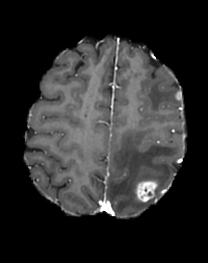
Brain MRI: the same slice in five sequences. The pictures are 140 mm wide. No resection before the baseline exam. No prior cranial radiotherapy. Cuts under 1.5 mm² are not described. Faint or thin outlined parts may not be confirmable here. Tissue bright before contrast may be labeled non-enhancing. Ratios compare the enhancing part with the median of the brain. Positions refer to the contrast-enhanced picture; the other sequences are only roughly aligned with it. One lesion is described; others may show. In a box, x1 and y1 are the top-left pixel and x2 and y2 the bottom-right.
T1-weighted post-gadolinium image.
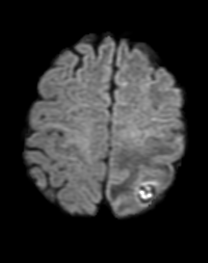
Diffusion-weighted image.
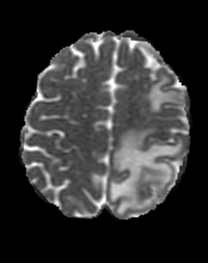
ADC map.
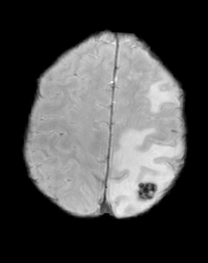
Susceptibility-weighted image.
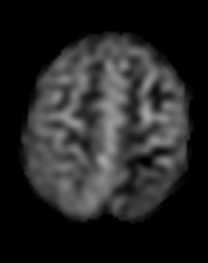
Arterial spin labeling perfusion image.
- There is an enhancing lesion in the left parietal lobe, measuring 18 × 15 mm. A small part of it does not enhance. In the picture: box x1=135 y1=180 x2=158 y2=203.
- The ADC of the enhancing part is about 1.4 times that of brain.
- The ASL signal of the enhancing part is about 0.6 times that of brain.